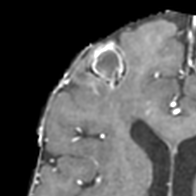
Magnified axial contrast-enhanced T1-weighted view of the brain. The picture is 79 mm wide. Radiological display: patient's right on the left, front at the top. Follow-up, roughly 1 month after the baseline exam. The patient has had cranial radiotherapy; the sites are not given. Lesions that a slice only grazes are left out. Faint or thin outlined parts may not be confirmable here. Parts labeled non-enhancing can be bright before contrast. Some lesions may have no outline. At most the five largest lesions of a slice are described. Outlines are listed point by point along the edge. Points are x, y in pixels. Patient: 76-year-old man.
{"lesion 1": "enhancing lesion in the right frontal lobe, 21 × 18 mm, rim-enhancing; outline (105, 43) (115, 43) (124, 50) (130, 60) (130, 72) (124, 81) (117, 80) (114, 89) (90, 88) (86, 85) (90, 74) (98, 75) (89, 69) (89, 57) (97, 46)"}